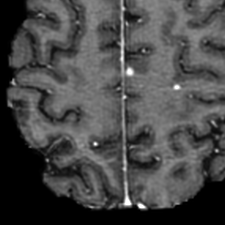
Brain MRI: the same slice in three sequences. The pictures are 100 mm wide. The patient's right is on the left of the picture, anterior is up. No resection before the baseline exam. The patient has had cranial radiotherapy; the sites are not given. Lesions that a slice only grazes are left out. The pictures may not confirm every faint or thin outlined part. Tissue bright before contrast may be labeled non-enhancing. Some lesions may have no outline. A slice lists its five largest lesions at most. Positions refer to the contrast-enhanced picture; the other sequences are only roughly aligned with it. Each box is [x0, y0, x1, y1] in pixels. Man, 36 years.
T1-weighted post-gadolinium image.
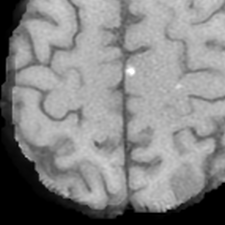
Pre-contrast T1-weighted image.
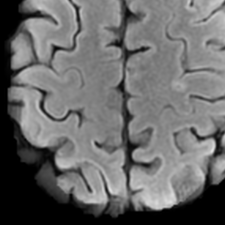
T2 FLAIR image.
- A lesion, 5 × 4 mm, lies in the paramedian frontal region. It has a part labeled non-enhancing. There is no edema around it at this level. In the picture: box [126, 66, 136, 77].
- An enhancing lesion in the left frontoparietal region measures 4 mm. Bright T2/FLAIR signal (edema or treatment change) of 6 × 3 mm is outlined beside it. In the picture: box [173, 83, 181, 91].